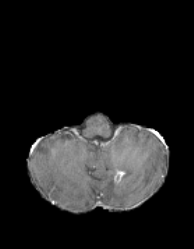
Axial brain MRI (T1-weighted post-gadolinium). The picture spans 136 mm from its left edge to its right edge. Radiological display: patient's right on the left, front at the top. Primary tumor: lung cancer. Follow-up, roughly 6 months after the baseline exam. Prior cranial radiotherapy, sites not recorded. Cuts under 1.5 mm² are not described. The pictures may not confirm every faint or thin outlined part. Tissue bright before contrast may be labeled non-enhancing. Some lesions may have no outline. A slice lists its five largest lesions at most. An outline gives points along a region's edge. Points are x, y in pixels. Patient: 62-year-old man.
Enhancement along the surgical cavity, 11 × 7 mm, lies in the left cerebellar hemisphere. In the picture: outline 117,170 125,171 125,174 121,178 120,183 114,183 114,176 116,175.